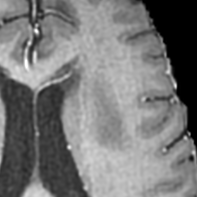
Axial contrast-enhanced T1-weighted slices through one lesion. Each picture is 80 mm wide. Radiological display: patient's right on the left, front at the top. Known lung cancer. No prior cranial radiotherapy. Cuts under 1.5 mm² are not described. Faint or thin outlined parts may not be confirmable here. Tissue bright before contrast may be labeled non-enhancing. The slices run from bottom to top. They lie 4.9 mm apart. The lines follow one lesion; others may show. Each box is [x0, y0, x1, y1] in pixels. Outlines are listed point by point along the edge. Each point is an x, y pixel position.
Slice 1: the lesion has no outline here.
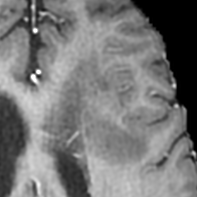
Slice 2: 10 × 9 mm, faint, box [97, 92, 118, 115].
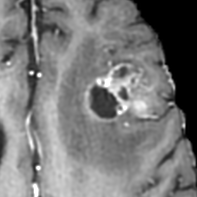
Slice 3: 38 × 24 mm in two parts, with a non-enhancing core, parts at box [84, 62, 153, 122] and outline 165,66 170,72 170,77 175,84 175,88 170,87 170,84 166,78.
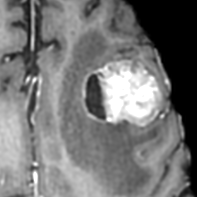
Slice 4: 39 × 33 mm in two parts, with a non-enhancing core, parts at box [82, 58, 161, 127] and outline 155,50 158,50 158,55 161,58 161,68 163,72 166,75 167,78 170,81 171,88 168,88 166,86 165,82 161,76 160,70 158,67 158,61 154,55 154,51.
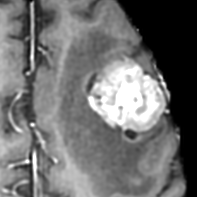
Slice 5: 37 × 29 mm, box [84, 58, 170, 136].
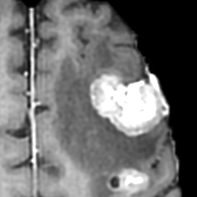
Slice 6: 35 × 30 mm, box [89, 65, 170, 137].
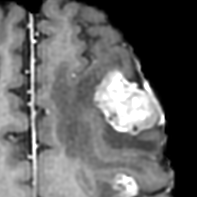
Slice 7: 33 × 30 mm, box [93, 61, 167, 136].
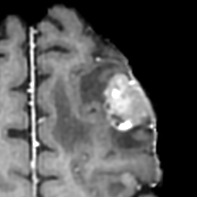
Slice 8: 48 × 20 mm in two parts, parts at box [101, 70, 158, 153] and box [154, 154, 161, 182].
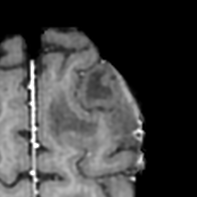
Slice 9: 41 × 8 mm in two parts, parts at outline 112,69 118,70 119,73 123,75 125,82 135,97 136,103 141,111 142,116 140,115 139,117 144,130 144,137 140,141 138,130 140,126 135,119 135,114 129,105 125,94 118,87 118,82 and box [136, 153, 144, 166].
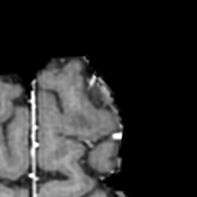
Slice 10: 8 × 3 mm, box [101, 85, 112, 103].
- The images show an enhancing mass in the left frontal lobe.
- Overall size: 48 × 20 mm axially, 41 mm craniocaudally; volume 18 mL.
- About 9% of the lesion does not enhance.